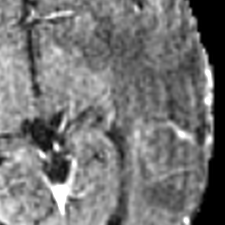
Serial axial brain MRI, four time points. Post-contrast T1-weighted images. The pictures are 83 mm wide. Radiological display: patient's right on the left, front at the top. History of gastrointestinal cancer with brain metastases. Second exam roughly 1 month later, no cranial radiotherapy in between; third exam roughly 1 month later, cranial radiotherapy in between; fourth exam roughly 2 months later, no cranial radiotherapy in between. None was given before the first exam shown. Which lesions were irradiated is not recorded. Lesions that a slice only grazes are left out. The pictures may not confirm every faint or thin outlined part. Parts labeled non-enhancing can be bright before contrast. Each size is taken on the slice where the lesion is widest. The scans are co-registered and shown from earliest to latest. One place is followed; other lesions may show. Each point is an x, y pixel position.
First exam: 30 × 21 mm, 1.5 mL in ten parts, parts at (137, 153) and (141, 131).
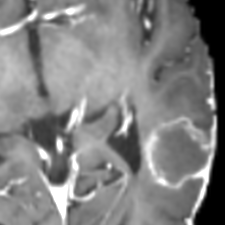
Second exam: 29 × 28 mm, 3.9 mL in two parts, (152, 138).
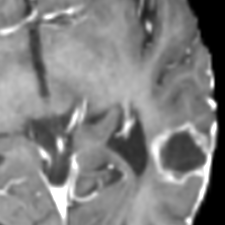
Third exam: 26 × 24 mm, 3.0 mL, (158, 142).
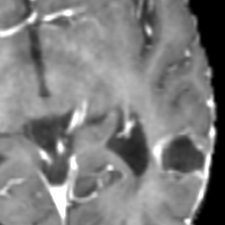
Fourth exam: 23 × 21 mm, 1.9 mL, (158, 145).
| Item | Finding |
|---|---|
| Lesion | enhancing tissue at the cavity margin in the left temporal lobe |
| Second exam | has a volume of 3.9 mL, previously 1.5 mL |
| Third exam | has a volume of 3.0 mL, previously 3.9 mL |
| Fourth exam | measures 23 mm against 26 mm before (volume 3.0 to 1.9 mL) |